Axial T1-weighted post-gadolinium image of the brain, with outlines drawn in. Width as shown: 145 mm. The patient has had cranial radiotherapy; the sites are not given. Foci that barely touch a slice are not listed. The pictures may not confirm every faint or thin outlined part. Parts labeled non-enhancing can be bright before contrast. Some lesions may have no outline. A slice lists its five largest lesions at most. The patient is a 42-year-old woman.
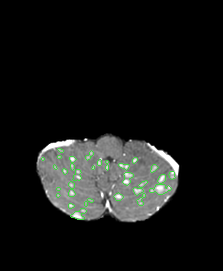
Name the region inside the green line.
A plaque-like enhancing deposit, 26 mm from end to end in seven parts, lies over the right cerebellar hemisphere. In the right cerebellar hemisphere there is a metastatic lesion, 12 × 7 mm in two parts. There is an enhancing nodule in the left medial cerebellum, measuring 6 × 5 mm. In the left cerebellar hemisphere there is an enhancing mass, 31 × 9 mm in five parts. There is an enhancing lesion in the left cerebellar hemisphere, measuring 14 × 11 mm in two parts.